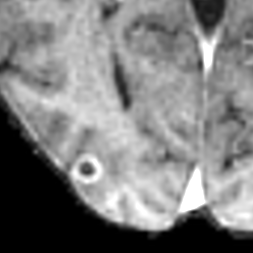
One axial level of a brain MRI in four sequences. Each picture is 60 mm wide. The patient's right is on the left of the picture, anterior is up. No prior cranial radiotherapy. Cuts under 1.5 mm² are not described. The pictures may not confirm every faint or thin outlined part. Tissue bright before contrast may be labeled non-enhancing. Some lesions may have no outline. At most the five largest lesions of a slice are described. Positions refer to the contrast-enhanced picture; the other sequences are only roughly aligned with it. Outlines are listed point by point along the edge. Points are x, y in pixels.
Contrast-enhanced T1-weighted image.
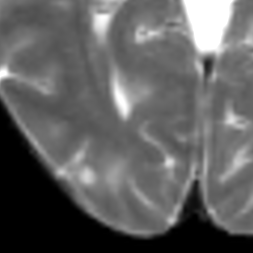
T2-weighted image.
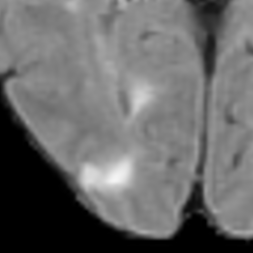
T2 FLAIR image.
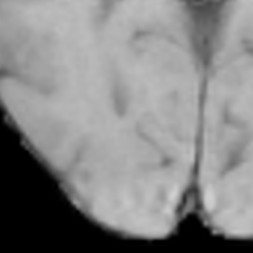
Unenhanced T1-weighted image.
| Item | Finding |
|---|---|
| Lesion 1 | enhancing nodule in the right parieto-occipital region, 9 × 8 mm, non-enhancing center, edema 15 × 9 mm; outline 82,153 95,153 106,167 106,173 96,183 80,183 70,178 70,164 |